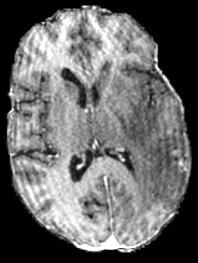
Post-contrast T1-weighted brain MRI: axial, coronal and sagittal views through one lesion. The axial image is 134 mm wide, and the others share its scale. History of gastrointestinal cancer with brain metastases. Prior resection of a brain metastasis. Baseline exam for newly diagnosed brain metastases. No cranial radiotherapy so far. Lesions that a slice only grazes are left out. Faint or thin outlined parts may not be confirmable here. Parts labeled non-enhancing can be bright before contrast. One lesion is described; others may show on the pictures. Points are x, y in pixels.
Axial: 10 × 4 mm, (181, 163).
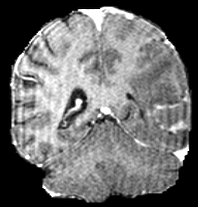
Coronal: 4 mm, (184, 99).
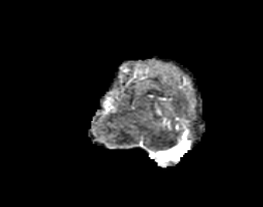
Sagittal: 8 × 2 mm in two parts, parts at (164, 99) and (169, 99).
There is enhancing tissue at the cavity margin in the left temporal lobe. It extends over 10 mm in the axial plane and 2 mm in height; volume 0.04 mL.